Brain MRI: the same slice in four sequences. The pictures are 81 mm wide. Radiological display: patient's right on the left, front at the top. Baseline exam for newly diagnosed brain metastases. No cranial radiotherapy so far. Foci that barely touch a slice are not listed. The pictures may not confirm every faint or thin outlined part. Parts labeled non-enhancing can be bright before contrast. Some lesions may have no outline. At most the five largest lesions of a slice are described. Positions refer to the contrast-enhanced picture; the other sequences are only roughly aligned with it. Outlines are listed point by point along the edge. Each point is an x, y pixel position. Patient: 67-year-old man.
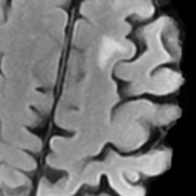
FLAIR image.
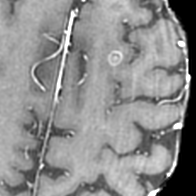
Contrast-enhanced T1-weighted image.
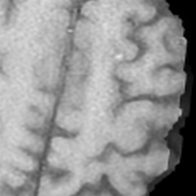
Unenhanced T1-weighted image.
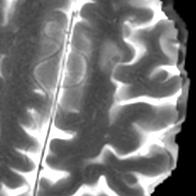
T2-weighted image.
{"lesion 1": "poorly enhancing lesion in the left frontal lobe, 9 × 7 mm, edema 14 × 10 mm; outline 112,50 125,51 120,66 108,65 107,54"}